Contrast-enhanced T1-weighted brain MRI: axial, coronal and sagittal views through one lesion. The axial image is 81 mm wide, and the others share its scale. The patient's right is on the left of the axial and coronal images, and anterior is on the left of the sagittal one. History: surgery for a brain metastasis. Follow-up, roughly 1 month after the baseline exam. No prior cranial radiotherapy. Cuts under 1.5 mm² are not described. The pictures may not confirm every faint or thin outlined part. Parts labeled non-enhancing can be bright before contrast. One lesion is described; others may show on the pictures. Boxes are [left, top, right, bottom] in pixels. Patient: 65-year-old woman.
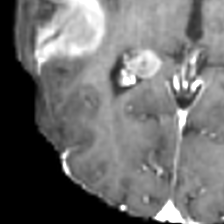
Axial: 16 × 11 mm, box [124, 48, 163, 81].
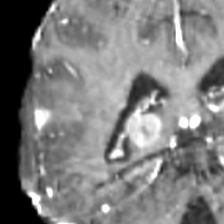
Coronal: 14 × 13 mm, box [125, 112, 163, 149].
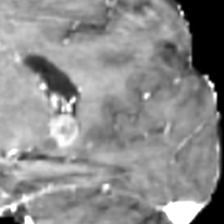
Sagittal: 13 × 11 mm, box [48, 114, 77, 149].
The images show a metastatic lesion in the right cerebral hemisphere. It measures 16 × 11 mm in the axial plane and 13 mm in total height, with a volume of 0.94 mL.